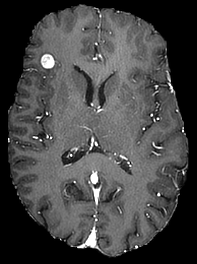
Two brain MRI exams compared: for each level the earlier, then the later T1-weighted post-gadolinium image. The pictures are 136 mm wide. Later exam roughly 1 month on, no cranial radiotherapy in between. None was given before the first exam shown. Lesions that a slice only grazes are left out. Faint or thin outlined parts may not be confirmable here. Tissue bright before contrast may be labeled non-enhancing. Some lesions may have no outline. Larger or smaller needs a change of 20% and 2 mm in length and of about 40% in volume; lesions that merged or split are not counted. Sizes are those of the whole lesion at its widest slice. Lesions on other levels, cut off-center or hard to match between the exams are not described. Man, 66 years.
Level 1, earlier: lesion in the right frontal lobe, 12 mm.
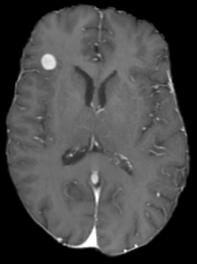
Level 1, later: the lesion in the right frontal lobe measures 14 mm, previously 12 mm (volume 0.57 to 1.0 mL).
Outlined metastases on the whole exam: one earlier, one now. Their volume is 1.0 mL, previously 0.57 mL.